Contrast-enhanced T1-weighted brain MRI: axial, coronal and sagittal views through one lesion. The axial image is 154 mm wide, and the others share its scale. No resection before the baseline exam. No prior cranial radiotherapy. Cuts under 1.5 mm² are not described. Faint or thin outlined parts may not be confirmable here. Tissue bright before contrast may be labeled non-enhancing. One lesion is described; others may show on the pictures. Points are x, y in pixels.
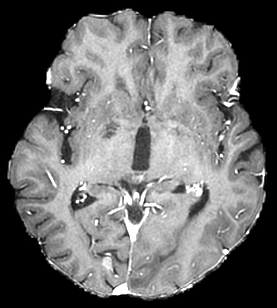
Axial: 8 × 6 mm, (107, 262).
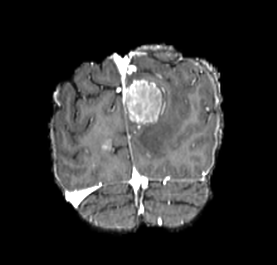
Coronal: 9 × 6 mm, faint, (107, 145).
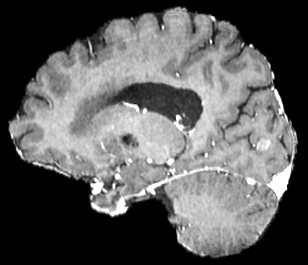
Sagittal: 10 × 8 mm, (264, 143).
Findings: The images show an enhancing lesion in the right occipital lobe. It measures 8 × 6 mm in the axial plane and 8 mm in total height, with a volume of 0.18 mL.